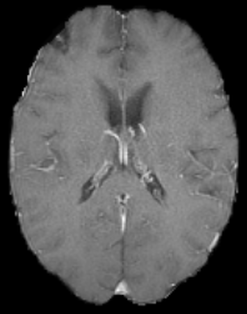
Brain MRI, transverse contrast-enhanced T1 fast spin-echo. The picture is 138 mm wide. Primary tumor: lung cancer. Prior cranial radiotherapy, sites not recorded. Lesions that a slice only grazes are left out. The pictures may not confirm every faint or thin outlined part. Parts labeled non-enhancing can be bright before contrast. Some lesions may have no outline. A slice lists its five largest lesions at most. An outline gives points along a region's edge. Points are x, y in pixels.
- Postoperative cavity in the right frontal lobe, 20 × 12 mm. Position: outline 69,24 69,48 66,50 64,57 56,57 47,48 47,43 53,40 56,36 58,36.